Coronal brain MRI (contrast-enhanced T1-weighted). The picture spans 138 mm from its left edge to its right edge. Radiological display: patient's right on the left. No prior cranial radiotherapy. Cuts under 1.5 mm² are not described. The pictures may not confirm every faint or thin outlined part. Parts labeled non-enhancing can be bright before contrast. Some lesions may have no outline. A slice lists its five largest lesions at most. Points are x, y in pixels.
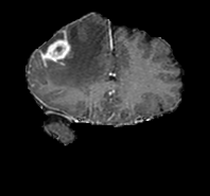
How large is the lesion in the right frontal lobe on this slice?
About 19 × 16 mm.
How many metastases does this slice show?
One: 19 × 16 mm in the right frontal lobe.